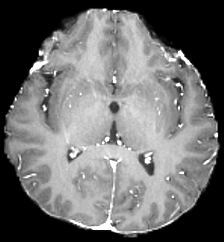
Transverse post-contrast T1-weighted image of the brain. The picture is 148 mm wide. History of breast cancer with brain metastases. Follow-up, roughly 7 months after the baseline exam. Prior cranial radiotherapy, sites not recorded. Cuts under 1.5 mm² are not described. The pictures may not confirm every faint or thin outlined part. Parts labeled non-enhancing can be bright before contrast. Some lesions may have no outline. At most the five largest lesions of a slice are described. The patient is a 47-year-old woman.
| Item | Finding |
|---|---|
| Lesion 1 | enhancing metastasis in the left insular region, 4 mm |